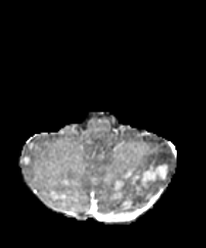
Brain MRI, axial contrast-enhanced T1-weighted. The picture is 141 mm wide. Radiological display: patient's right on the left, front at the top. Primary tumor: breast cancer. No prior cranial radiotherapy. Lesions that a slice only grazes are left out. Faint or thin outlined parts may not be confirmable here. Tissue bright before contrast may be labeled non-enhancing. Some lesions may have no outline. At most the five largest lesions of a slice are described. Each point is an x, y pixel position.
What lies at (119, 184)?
An enhancing lesion, 21 × 12 mm in two parts, lies in the left cerebellar hemisphere.